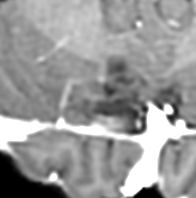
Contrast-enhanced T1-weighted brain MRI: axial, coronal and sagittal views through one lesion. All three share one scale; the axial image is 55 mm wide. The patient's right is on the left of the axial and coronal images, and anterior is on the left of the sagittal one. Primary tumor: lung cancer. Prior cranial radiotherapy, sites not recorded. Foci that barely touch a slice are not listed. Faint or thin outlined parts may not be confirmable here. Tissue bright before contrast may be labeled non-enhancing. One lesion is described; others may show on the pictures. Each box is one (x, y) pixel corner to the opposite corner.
Axial: 5 × 3 mm, faint, box (84, 89) to (102, 99).
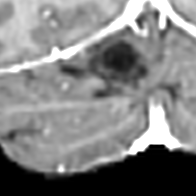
Coronal: 5 × 3 mm, faint, box (84, 79) to (102, 87).
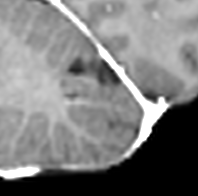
Sagittal: 4 mm, faint, box (86, 79) to (99, 87).
The images show enhancing tissue at the cavity margin in the right cerebellar hemisphere. It extends over 5 mm in the axial plane and 3 mm in height; volume 0.02 mL.